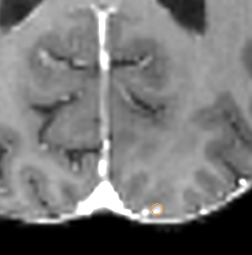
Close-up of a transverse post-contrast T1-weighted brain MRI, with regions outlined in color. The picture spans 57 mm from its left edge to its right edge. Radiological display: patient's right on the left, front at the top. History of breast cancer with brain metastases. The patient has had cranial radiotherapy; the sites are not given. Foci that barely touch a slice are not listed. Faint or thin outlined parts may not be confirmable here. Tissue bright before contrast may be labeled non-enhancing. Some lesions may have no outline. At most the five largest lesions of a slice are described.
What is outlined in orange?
In the left occipital lobe there is an enhancing metastasis, 2 mm.